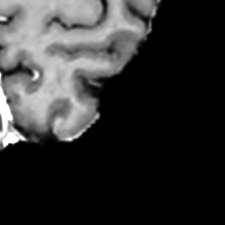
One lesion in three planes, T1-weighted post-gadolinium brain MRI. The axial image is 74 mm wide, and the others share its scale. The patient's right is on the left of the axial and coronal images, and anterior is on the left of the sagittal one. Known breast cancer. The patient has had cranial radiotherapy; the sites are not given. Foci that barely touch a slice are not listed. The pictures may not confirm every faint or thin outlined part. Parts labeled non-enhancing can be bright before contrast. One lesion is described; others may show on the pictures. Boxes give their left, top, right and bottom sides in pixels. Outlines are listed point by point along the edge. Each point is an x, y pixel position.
Axial: 5 × 3 mm, outline (56, 117) (63, 118) (59, 128) (54, 132) (53, 122).
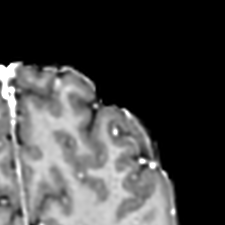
Coronal: 4 mm, box left=53, top=76, right=62, bottom=89.
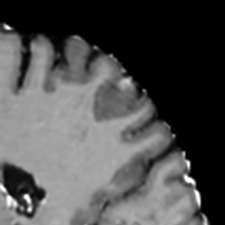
Sagittal: 5 × 4 mm, outline (123, 76) (130, 79) (132, 86) (125, 89) (119, 89) (117, 83).
The images show a metastatic lesion in the left parietal lobe. It measures 5 × 3 mm in the axial plane and 4 mm in total height, with a volume of 0.03 mL.